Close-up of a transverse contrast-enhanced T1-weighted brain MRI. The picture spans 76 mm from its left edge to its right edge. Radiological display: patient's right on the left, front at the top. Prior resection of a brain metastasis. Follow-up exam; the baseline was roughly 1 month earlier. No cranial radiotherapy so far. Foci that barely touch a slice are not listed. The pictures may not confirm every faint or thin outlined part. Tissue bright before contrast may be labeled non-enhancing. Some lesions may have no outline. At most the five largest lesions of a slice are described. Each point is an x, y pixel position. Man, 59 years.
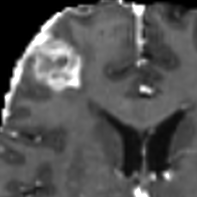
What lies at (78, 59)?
Enhancement along the surgical cavity, 24 × 21 mm in four parts, lies in the right frontal lobe.